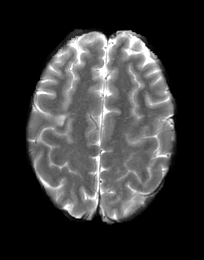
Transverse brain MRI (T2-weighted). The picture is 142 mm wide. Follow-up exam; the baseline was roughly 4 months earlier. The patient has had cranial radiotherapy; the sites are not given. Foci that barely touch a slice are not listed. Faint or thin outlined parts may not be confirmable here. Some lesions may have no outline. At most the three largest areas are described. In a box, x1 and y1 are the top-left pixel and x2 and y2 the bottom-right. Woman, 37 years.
Findings: A lesion of 2 mm in the right frontal lobe has surrounding bright signal, in keeping with edema, over 10 × 8 mm. Extent of the bright signal: box x1=59 y1=112 x2=69 y2=126.
Impression: Perilesional edema or treatment change.